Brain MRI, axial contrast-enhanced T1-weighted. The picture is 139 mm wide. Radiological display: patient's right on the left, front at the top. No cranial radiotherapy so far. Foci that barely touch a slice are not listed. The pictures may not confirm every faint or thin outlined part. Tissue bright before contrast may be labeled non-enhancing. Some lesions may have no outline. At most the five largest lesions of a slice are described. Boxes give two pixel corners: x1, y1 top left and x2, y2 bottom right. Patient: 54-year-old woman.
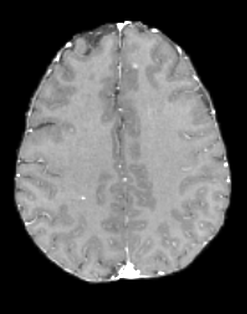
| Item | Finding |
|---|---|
| Lesion 1 | poorly enhancing lesion in the left frontal lobe, 4 mm; box x1=133 y1=62 x2=139 y2=67 |